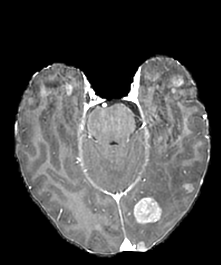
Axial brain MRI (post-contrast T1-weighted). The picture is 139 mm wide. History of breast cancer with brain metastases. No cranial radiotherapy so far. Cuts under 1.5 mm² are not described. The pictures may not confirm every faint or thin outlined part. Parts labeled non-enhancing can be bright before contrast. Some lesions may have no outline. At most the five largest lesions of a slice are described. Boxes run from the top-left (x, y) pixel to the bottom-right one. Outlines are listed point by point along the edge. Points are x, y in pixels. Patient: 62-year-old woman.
Findings: Seven metastases lie at this level. In the right temporal lobe there is a metastasis, 8 × 5 mm. In the picture: outline 66,83 73,87 70,96 67,94. A metastasis near the tentorium on the left measures 19 × 19 mm. Position: outline 143,197 152,197 162,209 158,222 146,224 136,222 133,209. In the left occipital lobe there is an enhancing lesion, 5 mm. Location in the picture: box (138, 242) to (145, 249). An enhancing lesion, 13 × 8 mm, lies in the left temporal lobe. It has a non-enhancing center. Location in the picture: outline 177,75 183,77 184,84 181,87 176,87 174,89 175,93 172,94 169,86 173,85 172,79. There is an enhancing nodule in the left temporo-occipital region, measuring 7 × 6 mm. In the picture: outline 186,183 192,183 194,187 193,191 189,192 183,188 183,185.
Impression: Multiple brain metastases.